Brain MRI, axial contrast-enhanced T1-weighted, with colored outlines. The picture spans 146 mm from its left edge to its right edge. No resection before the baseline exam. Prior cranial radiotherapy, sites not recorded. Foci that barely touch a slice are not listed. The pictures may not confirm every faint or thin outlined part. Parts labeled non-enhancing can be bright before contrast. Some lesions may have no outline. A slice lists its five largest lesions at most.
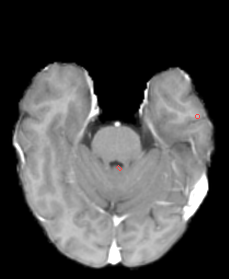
Red: tumor.
A lesion near the midline measures 3 mm. It is faint on this slice. A lesion, 2 mm, lies in the left temporal lobe. It is faint on this slice.